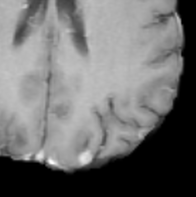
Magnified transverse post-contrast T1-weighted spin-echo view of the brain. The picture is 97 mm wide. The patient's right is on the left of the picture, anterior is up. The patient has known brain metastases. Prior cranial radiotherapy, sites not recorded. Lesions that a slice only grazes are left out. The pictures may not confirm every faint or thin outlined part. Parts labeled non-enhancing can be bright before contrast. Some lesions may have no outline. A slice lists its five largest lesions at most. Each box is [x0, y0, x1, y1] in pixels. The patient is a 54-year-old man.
- A metastasis in the left parieto-occipital region measures 9 × 8 mm. Position: box [78, 148, 93, 166].